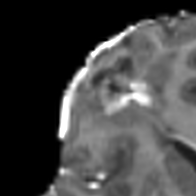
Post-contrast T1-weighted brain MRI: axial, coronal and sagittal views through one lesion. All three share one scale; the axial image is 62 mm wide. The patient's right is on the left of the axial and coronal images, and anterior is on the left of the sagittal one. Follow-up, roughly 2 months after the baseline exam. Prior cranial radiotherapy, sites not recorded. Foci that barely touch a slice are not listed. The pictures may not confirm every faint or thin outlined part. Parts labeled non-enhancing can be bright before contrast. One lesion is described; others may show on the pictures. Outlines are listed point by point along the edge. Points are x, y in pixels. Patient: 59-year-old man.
Axial: 18 mm long and up to 7 mm thick, outline 132,79 145,79 153,87 155,105 138,106 133,102 114,115 105,115 104,102 114,101 129,92.
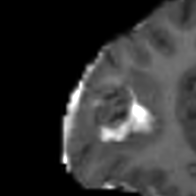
Coronal: 19 × 15 mm, outline 133,93 137,93 138,102 154,114 153,132 135,133 129,135 125,142 103,144 99,136 100,126 113,128 123,121 130,111.
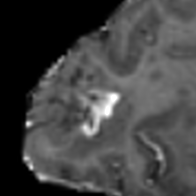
Sagittal: 18 mm long and up to 7 mm thick, outline 100,90 113,90 122,95 117,101 115,112 102,124 99,135 93,137 80,135 79,123 91,121 93,118 93,114 90,108 84,105 84,100 96,99.
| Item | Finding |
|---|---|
| Lesion | enhancing tissue at the cavity margin in the right frontal lobe |
| Size | 18 mm in the axial plane and 17 mm in height, 1.1 mL |